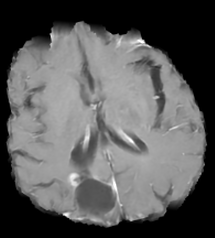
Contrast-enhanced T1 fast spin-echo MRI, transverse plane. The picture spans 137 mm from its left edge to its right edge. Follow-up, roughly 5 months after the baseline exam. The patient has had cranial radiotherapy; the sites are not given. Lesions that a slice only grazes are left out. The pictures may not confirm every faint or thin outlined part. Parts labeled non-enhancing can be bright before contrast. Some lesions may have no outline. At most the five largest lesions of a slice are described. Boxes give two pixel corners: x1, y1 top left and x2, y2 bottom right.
- A resection cavity of 38 × 28 mm lies in the right parieto-occipital region. Position: box x1=71 y1=169 x2=115 y2=228.
- Enhancing tissue at the cavity margin, 21 × 10 mm in three parts, lies in the right parieto-occipital region. In the picture: parts at box x1=68 y1=174 x2=78 y2=189 and box x1=95 y1=172 x2=101 y2=174 and box x1=96 y1=175 x2=100 y2=179.